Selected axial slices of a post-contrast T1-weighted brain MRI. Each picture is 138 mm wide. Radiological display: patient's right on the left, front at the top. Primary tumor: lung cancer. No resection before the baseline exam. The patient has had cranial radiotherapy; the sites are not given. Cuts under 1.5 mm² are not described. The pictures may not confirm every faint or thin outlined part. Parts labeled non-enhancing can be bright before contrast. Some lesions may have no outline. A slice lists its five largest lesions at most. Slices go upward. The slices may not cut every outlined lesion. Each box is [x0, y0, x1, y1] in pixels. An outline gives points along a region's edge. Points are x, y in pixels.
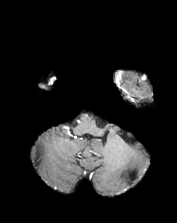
Slice 1: No metastasis recorded here.
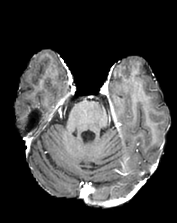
Slice 2: Surgical cavity near the tentorium on the left, 8 × 6 mm.
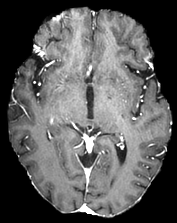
Slice 3: No metastasis recorded here.
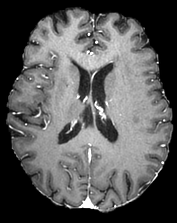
Slice 4: No lesion marked on this slice.
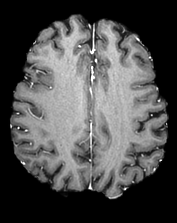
Slice 5: No lesion marked on this slice.
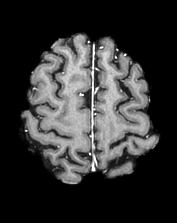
Slice 6: No metastasis is outlined at this level.
{"metastases": "none outlined", "cavity": "near the tentorium on the left, 8 × 6 mm, with no outlined tumor touching it"}